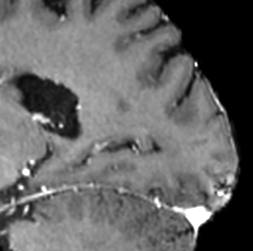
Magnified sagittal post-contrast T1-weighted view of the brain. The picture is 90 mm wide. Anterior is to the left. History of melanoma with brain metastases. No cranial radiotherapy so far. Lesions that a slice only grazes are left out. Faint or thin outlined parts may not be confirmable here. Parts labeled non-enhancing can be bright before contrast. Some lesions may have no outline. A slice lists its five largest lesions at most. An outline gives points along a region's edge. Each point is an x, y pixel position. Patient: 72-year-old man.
- An enhancing lesion, 12 × 10 mm in three parts, lies in the left occipital lobe. Location in the picture: parts at outline 212,183 216,188 223,189 226,194 231,193 231,198 226,201 218,201 220,198 215,192 209,195 209,184 and outline 214,167 224,169 216,175 and outline 229,174 234,176 234,180 231,184 227,185 226,177.